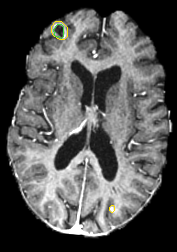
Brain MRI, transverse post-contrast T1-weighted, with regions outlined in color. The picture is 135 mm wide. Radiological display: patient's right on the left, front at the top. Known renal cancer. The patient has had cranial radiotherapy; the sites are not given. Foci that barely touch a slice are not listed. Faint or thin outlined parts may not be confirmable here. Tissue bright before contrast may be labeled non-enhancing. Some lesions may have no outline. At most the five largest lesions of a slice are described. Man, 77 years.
Yellow: tumor; green: non-enhancing core.
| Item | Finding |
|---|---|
| Lesions on this slice | 2 |
| Lesion 1 | ring-enhancing metastasis in the right frontal lobe, 15 × 12 mm, rim-enhancing |
| Lesion 2 | enhancing metastasis in the left parieto-occipital region, 5 mm |